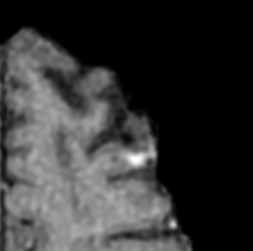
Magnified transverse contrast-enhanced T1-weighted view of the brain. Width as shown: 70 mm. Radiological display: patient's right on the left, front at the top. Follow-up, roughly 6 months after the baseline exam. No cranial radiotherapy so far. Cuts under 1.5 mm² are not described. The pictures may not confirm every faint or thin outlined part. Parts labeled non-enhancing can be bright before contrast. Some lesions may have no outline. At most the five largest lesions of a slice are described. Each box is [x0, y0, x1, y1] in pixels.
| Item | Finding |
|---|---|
| Lesion 1 | enhancing metastasis in the left frontal lobe, 8 × 5 mm; box [122, 151, 146, 166] |